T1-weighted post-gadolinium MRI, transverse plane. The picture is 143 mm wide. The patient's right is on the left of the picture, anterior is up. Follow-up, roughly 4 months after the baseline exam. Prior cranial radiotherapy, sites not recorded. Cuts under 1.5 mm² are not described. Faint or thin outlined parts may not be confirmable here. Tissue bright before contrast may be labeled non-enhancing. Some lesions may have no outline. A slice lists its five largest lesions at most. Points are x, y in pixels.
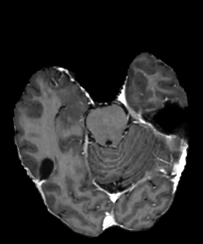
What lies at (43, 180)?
Enhancement along the surgical cavity in the right temporal lobe measures 18 × 4 mm in three parts.